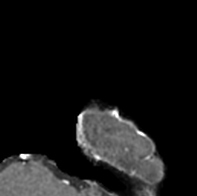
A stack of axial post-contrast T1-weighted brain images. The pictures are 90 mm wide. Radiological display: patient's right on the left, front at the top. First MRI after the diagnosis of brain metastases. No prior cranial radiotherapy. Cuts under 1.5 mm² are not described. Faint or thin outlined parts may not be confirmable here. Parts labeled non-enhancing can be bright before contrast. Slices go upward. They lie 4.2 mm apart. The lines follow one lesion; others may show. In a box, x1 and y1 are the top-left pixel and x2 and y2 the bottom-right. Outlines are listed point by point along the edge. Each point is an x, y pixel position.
Slice 1: the lesion has no outline here.
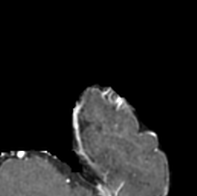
Slice 2: 3 mm, box x1=119 y1=97 x2=125 y2=102.
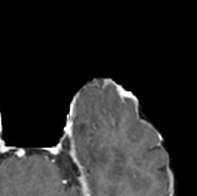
Slice 3: 10 × 5 mm, outline 119,85 128,91 132,92 136,99 120,97 117,91 117,87.
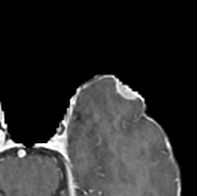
Slice 4: 18 mm long and up to 6 mm thick, outline 117,77 123,85 129,85 134,91 138,92 145,102 139,98 125,99 119,95 114,82 114,78.
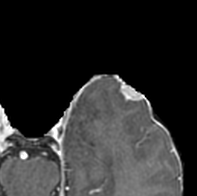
Slice 5: 22 mm long and up to 6 mm thick, outline 116,74 122,78 122,81 126,85 130,85 135,88 139,93 142,93 149,100 150,106 146,103 145,99 142,99 139,101 125,99 120,92 120,86 122,84 118,82 114,76.
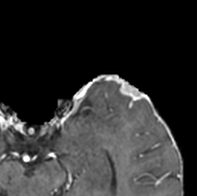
Slice 6: 25 mm long and up to 6 mm thick, outline 111,74 119,75 126,82 129,82 131,85 134,85 142,93 145,93 149,96 150,100 154,104 154,109 144,98 134,100 131,96 123,94 120,91 122,87 119,84 110,80 109,77.
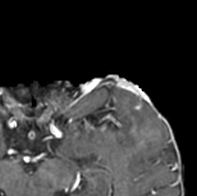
Slice 7: 27 mm long and up to 4 mm thick, outline 113,74 125,78 135,85 138,85 149,96 151,102 157,108 157,111 152,109 145,99 140,96 136,96 134,93 128,90 123,89 111,76.
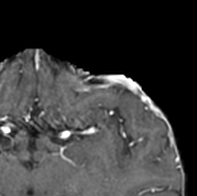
Slice 8: the lesion has no outline here.
Findings: There is a sheet-like enhancing lesion over the left temporal region. It extends over 27 mm in the axial plane and 25 mm in height; volume 1.4 mL.